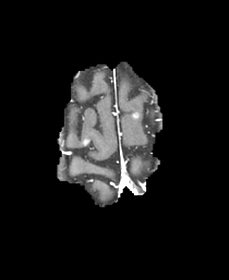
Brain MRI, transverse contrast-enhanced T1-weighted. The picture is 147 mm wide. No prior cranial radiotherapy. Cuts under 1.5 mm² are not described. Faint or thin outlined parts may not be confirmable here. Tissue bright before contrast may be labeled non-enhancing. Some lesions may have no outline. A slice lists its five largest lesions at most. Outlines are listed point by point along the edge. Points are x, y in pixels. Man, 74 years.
Two metastases lie at this level. There is a metastasis in the right frontal lobe, measuring 6 × 5 mm. Location in the picture: outline (86, 138) (90, 139) (90, 143) (89, 145) (84, 146) (82, 145) (82, 141). There is a metastasis in the left frontal lobe, measuring 6 × 5 mm. In the picture: outline (132, 112) (138, 112) (141, 117) (134, 120).